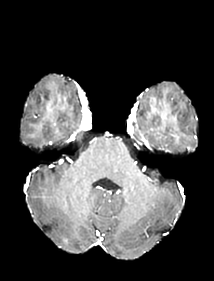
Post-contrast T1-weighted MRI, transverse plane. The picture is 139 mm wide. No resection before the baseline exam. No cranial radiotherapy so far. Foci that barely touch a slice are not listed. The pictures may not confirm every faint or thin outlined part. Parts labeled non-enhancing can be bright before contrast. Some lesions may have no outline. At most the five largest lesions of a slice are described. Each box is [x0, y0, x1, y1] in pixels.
- An enhancing nodule, 3 mm, lies in the right cerebellar hemisphere. Location in the picture: box [64, 239, 68, 243].